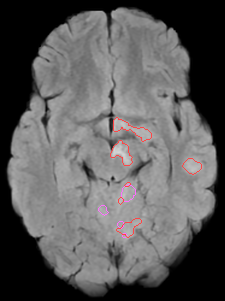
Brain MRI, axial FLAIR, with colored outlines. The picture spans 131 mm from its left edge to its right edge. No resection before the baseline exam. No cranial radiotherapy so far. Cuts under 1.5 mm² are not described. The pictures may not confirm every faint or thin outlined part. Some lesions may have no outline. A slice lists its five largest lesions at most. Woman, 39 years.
Magenta: tumor; red: edema.
Findings: Four lesions are outlined on this slice. In the right medial cerebellum there is a lesion, 6 × 5 mm. A lesion in the cerebellum near the midline measures 4 mm. T2/FLAIR-bright signal around it, in keeping with edema, spans 15 × 8 mm. A metastasis, 10 × 8 mm, lies in the left medial cerebellum. In the posterior fossa, near the midline there is a lesion, 2 mm. It shares the same area of edema.